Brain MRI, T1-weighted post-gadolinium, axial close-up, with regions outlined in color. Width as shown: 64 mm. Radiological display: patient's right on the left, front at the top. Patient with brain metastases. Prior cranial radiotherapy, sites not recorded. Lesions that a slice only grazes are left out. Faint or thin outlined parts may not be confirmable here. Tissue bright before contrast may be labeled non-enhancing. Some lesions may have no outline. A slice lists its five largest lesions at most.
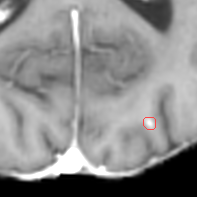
Red: tumor.
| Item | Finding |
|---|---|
| Lesion 1 | enhancing nodule in the left parieto-occipital region, 4 mm |